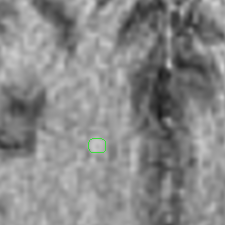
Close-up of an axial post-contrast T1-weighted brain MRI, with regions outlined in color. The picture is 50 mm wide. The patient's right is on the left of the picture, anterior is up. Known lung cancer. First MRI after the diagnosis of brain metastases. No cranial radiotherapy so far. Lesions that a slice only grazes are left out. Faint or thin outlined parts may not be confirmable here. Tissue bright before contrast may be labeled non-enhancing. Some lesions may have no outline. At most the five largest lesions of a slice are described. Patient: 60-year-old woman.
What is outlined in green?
A faint lesion, 4 mm, lies in the right frontal lobe.